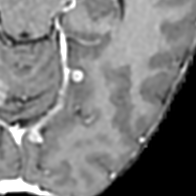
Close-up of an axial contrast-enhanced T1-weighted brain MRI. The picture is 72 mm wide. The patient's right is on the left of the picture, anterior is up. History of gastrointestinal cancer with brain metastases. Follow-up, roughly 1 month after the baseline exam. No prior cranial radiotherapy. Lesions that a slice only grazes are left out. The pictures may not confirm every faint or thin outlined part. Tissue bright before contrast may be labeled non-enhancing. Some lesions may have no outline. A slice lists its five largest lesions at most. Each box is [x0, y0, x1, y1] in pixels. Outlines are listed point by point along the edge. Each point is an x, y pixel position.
There is an enhancing metastasis in the right cerebellar hemisphere, measuring 10 × 3 mm in the part shown. Location in the picture: outline 0,79 9,85 7,98 0,107. An enhancing lesion near the tentorium on the left measures 5 mm. Location in the picture: box [72, 70, 83, 82].